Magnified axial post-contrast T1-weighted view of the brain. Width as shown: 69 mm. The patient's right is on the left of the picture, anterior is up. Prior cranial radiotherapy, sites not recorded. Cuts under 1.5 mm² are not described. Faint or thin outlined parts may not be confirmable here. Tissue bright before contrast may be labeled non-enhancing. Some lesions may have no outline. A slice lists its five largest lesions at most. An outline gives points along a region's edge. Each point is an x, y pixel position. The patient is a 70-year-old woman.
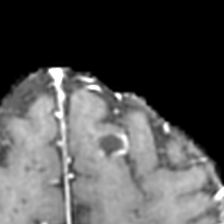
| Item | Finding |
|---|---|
| Lesion 1 | metastatic lesion in the left frontal lobe, 11 × 11 mm, rim-enhancing; outline 112,130 122,130 128,136 126,155 116,158 97,155 97,133 |